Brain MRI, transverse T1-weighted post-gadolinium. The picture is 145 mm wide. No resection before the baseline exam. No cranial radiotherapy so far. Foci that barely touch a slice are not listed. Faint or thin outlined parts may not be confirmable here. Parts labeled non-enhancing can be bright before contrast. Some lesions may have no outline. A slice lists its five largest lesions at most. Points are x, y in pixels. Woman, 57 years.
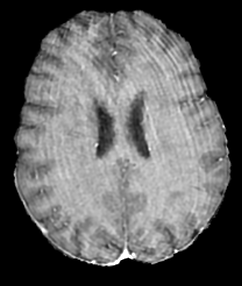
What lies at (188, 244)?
A plaque-like enhancing deposit, 10 mm long and up to 2 mm thick, lies over the left parieto-occipital region.